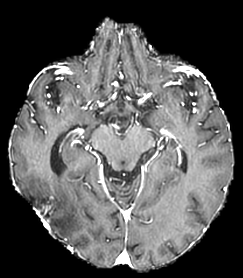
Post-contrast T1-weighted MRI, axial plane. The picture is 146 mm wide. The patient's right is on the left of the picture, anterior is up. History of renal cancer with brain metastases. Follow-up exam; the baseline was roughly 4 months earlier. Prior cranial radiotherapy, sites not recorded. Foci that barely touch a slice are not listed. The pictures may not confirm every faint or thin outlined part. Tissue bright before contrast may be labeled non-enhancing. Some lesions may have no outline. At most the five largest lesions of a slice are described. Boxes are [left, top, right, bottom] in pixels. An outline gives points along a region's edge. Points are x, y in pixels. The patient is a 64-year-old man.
- A resection cavity of 19 × 13 mm lies in the right cerebral hemisphere. Position: outline 32,196 35,198 37,197 39,199 45,196 48,198 49,205 43,204 41,210 45,214 49,212 50,214 52,212 52,209 55,209 56,212 50,220 48,219 45,220 37,210 34,209 29,204 28,198.
- There is enhancement along the surgical cavity in the right cerebral hemisphere, measuring 12 × 7 mm in two parts. Position: parts at outline 42,204 52,205 52,214 48,213 44,215 44,213 41,211 and outline 47,219 50,220 50,223 46,223.
- Enhancing tissue at the cavity margin in the right temporal lobe measures 2 mm. In the picture: box [50, 196, 53, 199].